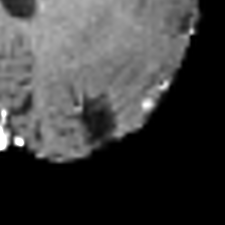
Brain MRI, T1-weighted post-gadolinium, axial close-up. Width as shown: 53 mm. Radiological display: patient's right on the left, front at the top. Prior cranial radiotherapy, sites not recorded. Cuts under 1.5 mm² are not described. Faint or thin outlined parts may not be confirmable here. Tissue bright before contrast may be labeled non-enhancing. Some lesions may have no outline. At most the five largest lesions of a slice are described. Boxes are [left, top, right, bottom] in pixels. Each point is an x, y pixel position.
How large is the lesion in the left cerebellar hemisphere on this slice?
About 3 mm.
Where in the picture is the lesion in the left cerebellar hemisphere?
Box [142, 97, 152, 109].
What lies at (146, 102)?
An enhancing nodule in the left cerebellar hemisphere measures 3 mm.